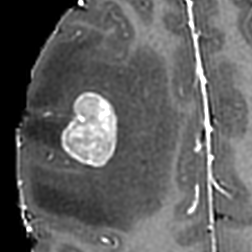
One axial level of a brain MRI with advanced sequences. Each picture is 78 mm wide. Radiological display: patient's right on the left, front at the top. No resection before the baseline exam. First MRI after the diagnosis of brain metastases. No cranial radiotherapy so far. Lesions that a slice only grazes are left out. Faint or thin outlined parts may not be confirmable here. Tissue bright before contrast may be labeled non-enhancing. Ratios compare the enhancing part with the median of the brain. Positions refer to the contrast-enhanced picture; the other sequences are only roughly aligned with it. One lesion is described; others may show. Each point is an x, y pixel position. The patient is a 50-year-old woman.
T1-weighted post-gadolinium image.
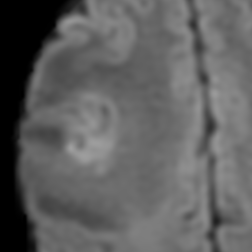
Diffusion-weighted image.
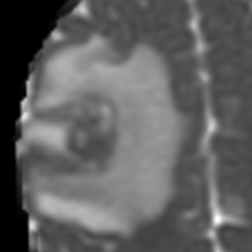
ADC map.
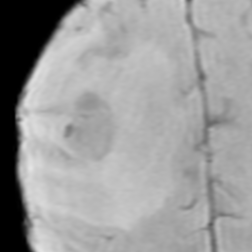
Susceptibility-weighted image.
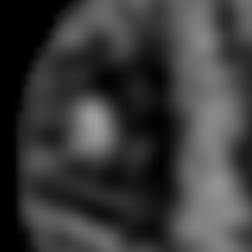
ASL perfusion image.
There is an enhancing lesion in the right frontal lobe, measuring 24 × 19 mm. Position: (90, 137). The ADC of the enhancing part is about 1.3 times that of brain. There is no marked susceptibility signal loss in it. The ASL signal of the enhancing part is about 1.2 times that of brain.